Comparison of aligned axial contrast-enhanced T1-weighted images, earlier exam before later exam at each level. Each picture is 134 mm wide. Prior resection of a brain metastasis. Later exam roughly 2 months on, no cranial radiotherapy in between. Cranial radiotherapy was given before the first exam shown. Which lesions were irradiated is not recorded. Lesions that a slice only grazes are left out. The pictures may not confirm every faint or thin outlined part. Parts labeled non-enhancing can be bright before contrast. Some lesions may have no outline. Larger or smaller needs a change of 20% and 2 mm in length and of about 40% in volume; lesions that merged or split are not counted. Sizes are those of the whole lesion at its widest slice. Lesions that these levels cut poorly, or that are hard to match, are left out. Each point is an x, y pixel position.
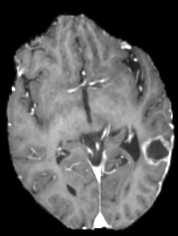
Level 1, earlier: enhancement along the surgical cavity in the left temporal lobe, 26 mm, (145, 145).
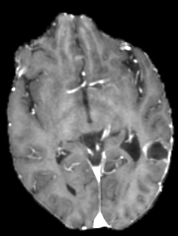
Level 1, later: the enhancement along the surgical cavity in the left temporal lobe measures 23 mm, previously 26 mm (volume 3.0 to 1.9 mL), (145, 147).
- Outlined metastases on the whole exam apart from tissue at the site of surgery: none earlier, none now.
- Their volume is 0 mL, previously 0 mL.